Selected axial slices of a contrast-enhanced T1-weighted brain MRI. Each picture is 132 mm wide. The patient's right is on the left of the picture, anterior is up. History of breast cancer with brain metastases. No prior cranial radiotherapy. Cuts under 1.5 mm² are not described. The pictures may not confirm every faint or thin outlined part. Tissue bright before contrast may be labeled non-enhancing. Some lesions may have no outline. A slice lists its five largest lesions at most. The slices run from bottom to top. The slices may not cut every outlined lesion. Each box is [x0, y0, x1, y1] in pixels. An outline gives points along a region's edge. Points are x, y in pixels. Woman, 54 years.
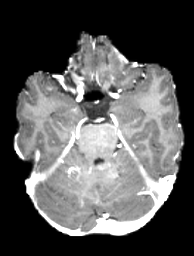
Slice 1: No metastasis is outlined at this level.
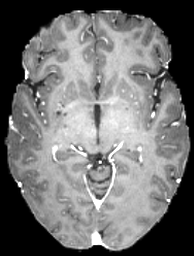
Slice 2: No lesion marked on this slice.
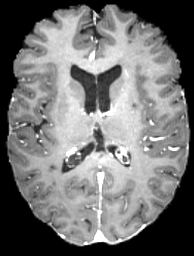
Slice 3: No metastasis recorded here.
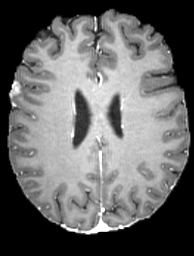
Slice 4: Enhancing lesion in the right frontal region, 11 × 7 mm, box [10, 81, 21, 96].
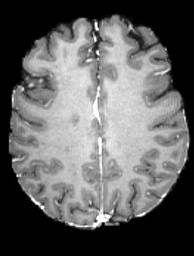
Slice 5: Enhancing nodule in the right frontal lobe, 4 mm, box [38, 78, 43, 83].
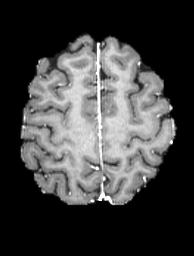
Slice 6: Faint lesion in the right parietal lobe, 2 mm, box [59, 155, 61, 158].
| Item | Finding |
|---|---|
| Metastases | 3, total 0.36 mL |
| Largest by volume | 11 × 7 mm in the right frontal region |